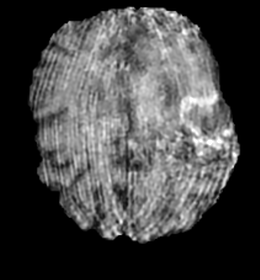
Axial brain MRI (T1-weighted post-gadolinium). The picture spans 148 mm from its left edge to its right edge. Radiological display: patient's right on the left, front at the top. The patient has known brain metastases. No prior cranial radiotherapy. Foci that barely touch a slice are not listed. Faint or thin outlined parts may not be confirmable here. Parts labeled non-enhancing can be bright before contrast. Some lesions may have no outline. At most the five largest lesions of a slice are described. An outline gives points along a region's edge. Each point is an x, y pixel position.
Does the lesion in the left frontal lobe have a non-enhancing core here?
No non-enhancing core is outlined in it.
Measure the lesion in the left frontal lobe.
About 39 mm long and up to 8 mm thick.
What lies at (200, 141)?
Enhancing tissue at the cavity margin in the left frontal lobe measures 39 mm long and up to 8 mm thick.